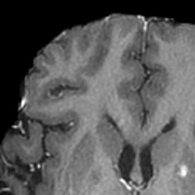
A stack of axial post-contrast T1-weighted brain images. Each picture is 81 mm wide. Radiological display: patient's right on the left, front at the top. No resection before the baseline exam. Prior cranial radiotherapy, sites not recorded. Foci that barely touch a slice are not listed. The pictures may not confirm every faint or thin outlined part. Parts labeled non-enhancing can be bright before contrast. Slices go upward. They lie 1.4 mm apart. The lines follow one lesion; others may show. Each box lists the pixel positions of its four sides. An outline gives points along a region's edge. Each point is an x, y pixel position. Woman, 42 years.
Slice 1: the lesion has no outline here.
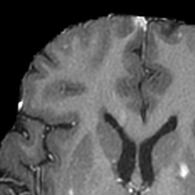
Slice 2: 3 mm, box left=134, top=20, right=140, bottom=26.
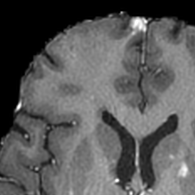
Slice 3: 7 × 6 mm, outline (133, 18) (142, 18) (143, 20) (142, 30) (136, 33) (132, 32) (131, 28) (131, 20).
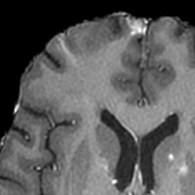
Slice 4: 9 × 7 mm, outline (127, 18) (141, 21) (143, 23) (143, 32) (131, 35) (127, 26).
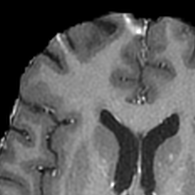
Slice 5: 10 × 6 mm, outline (124, 15) (138, 21) (144, 32) (132, 34) (124, 25).
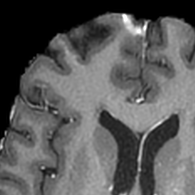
Slice 6: 11 × 6 mm, outline (123, 15) (130, 15) (138, 21) (143, 32) (137, 35) (129, 33) (124, 28).
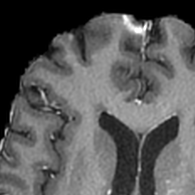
Slice 7: 10 × 6 mm, outline (124, 15) (131, 15) (135, 21) (138, 21) (143, 26) (143, 32) (128, 32) (122, 21).
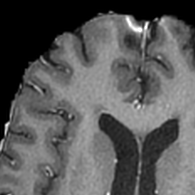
Slice 8: 10 × 5 mm, outline (125, 16) (133, 18) (138, 24) (141, 25) (143, 28) (142, 32) (134, 33) (129, 30) (127, 24) (124, 21).
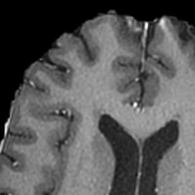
Slice 9: the lesion has no outline here.
- The images show an enhancing metastasis in the right frontal lobe.
- It measures 11 × 6 mm in the axial plane and 10 mm in total height, with a volume of 0.33 mL.